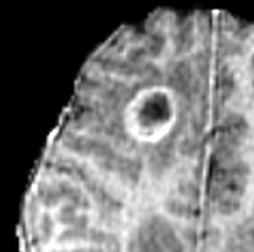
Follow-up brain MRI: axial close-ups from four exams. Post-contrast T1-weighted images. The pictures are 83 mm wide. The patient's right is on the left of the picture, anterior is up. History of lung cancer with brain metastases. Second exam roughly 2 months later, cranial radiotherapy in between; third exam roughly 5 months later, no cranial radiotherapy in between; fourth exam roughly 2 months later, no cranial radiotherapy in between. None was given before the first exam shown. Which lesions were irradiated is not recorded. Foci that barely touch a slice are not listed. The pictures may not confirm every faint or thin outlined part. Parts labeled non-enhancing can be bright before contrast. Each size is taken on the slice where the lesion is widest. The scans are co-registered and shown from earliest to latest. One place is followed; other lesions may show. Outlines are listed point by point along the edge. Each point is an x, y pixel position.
First exam: 21 × 18 mm, 3.9 mL, outline 156,83 175,92 178,118 173,130 153,145 126,134 124,107 142,85.
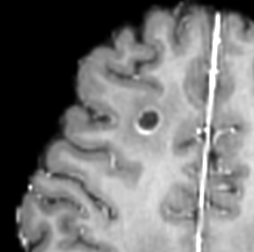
Second exam: 12 × 10 mm, 0.60 mL, faint, outline 148,104 158,105 163,113 163,122 158,132 151,137 142,137 135,132 132,119 135,111.
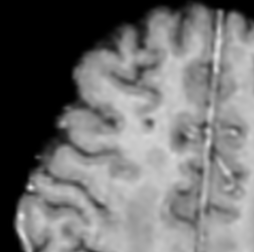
Third exam: no lesion outlined at this place.
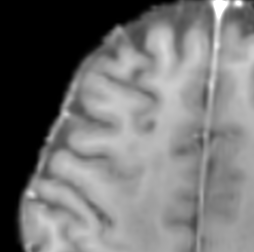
Fourth exam: no lesion outlined at this place.
A lesion in the right frontal lobe is followed. On the second exam, it decreased from 21 to 12 mm (volume 3.9 to 0.60 mL). On the third exam, it has no outline now; it measured 12 mm. On the fourth exam, it still has no outline.